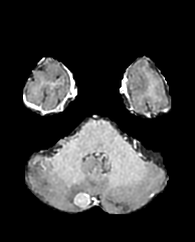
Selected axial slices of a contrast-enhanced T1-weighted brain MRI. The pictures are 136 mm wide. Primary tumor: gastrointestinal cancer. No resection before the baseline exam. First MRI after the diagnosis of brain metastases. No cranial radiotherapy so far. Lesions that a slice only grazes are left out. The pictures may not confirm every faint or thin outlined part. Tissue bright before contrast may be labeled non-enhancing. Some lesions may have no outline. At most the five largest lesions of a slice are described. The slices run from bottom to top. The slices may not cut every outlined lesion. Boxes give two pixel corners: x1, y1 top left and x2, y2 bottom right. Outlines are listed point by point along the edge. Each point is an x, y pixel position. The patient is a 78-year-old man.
Slice 1: Metastatic lesion in the right cerebellar hemisphere, 13 × 12 mm, (82, 199).
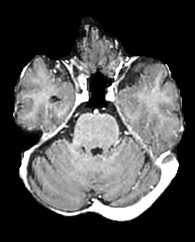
Slice 2: No lesion marked on this slice.
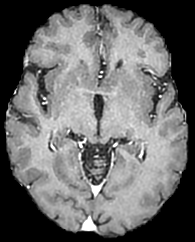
Slice 3: No lesion marked on this slice.
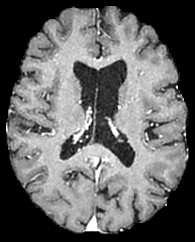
Slice 4: No metastasis recorded here.
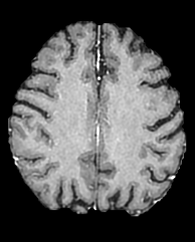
Slice 5: No lesion marked on this slice.
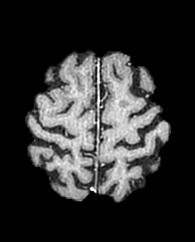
Slice 6: No metastasis is outlined at this level.
{"metastasis": "single, 13 × 12 mm in the right cerebellar hemisphere, 0.88 mL"}